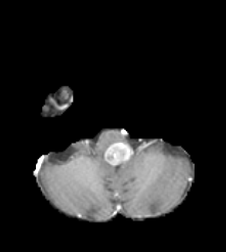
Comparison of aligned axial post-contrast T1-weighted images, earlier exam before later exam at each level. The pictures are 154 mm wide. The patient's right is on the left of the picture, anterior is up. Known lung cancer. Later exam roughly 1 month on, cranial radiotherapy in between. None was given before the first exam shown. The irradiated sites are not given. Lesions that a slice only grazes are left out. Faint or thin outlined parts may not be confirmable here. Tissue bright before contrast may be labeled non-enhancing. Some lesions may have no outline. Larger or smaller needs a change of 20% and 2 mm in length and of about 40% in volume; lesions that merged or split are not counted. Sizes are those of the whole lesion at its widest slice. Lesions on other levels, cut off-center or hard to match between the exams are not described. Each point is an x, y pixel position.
Level 1, earlier: lesion in the posterior fossa, near the midline, 21 mm, (118, 153).
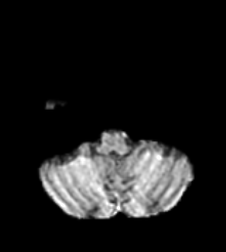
Level 1, later: the lesion in the posterior fossa, near the midline has no outline now; it measured 21 mm.
Findings: Among the lesions described: one no longer outlined.
Impression: Lesion in the posterior fossa, near the midline: no longer outlined.